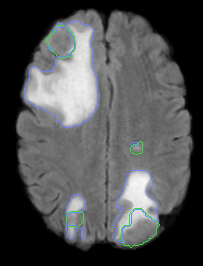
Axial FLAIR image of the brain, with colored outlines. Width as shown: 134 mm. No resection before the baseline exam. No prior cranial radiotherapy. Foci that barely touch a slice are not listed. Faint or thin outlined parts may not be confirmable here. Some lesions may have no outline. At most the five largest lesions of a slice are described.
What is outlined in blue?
Edema, covering 27.1 cm² of this slice.
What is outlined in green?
In the right frontal lobe there is a lesion, 22 × 18 mm. A metastasis in the right parieto-occipital region measures 12 × 11 mm. There is a metastasis in the left parieto-occipital region, measuring 27 × 23 mm. A lesion, 10 × 8 mm, lies in the left frontoparietal region.